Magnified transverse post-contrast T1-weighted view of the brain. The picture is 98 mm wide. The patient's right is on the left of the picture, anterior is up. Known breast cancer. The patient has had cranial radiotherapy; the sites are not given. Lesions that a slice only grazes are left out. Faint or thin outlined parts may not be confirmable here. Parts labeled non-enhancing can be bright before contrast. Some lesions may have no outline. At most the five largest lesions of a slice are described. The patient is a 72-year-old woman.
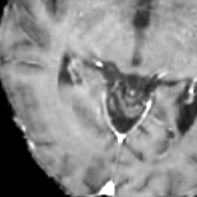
Findings: In the right parieto-occipital region there is a ring-enhancing lesion, 7 × 6 mm. It enhances as a rim around a non-enhancing center.
Impression: Centrally non-enhancing metastasis in the right parieto-occipital region.